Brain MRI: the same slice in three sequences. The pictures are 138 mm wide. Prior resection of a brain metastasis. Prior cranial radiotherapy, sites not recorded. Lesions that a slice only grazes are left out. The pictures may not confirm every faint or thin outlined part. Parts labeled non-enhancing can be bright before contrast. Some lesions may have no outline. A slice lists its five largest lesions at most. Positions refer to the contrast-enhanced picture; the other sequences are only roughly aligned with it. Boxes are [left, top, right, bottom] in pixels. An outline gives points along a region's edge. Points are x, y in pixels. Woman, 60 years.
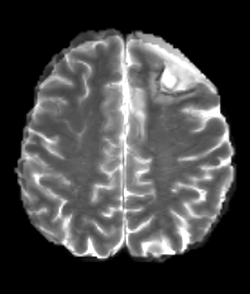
T2-weighted image.
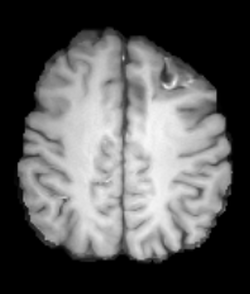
Pre-contrast T1-weighted image.
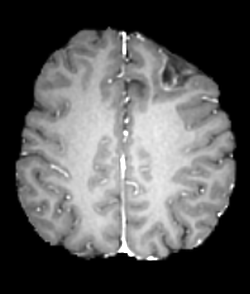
Contrast-enhanced T1-weighted image.
- A resection cavity of 25 × 23 mm lies in the left frontal lobe. T2/FLAIR-bright signal of 25 × 17 mm, edema or treatment change, borders it. Position: outline 171,54 177,54 199,70 199,79 191,82 190,92 186,94 172,94 167,86 158,89 157,73 169,63.
- Enhancing tissue at the cavity margin in the left frontal lobe measures 4 mm. It lies within the bright signal around the cavity. Position: box [162, 86, 169, 90].